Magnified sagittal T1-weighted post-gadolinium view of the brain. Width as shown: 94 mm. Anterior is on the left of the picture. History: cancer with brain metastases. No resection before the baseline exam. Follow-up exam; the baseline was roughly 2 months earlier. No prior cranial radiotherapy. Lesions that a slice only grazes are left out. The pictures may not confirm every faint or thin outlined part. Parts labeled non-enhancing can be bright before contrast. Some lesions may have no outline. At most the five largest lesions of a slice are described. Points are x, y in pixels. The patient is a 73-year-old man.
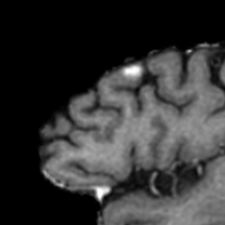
Findings: There is an enhancing nodule in the left frontal lobe, measuring 10 × 7 mm. Position: (134, 71).
Impression: Metastasis in the left frontal lobe.